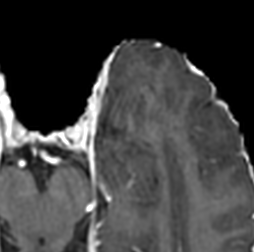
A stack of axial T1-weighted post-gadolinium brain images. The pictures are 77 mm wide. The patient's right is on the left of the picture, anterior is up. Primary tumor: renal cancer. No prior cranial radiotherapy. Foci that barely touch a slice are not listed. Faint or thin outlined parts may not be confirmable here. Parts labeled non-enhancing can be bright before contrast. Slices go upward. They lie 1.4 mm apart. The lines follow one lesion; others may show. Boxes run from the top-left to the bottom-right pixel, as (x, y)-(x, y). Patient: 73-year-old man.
Slice 1: the lesion has no outline here.
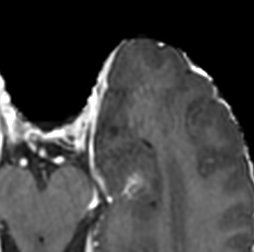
Slice 2: 7 × 4 mm, box (122, 175)-(140, 196).
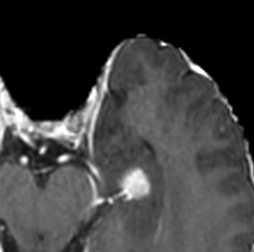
Slice 3: 12 × 11 mm, box (117, 165)-(149, 202).
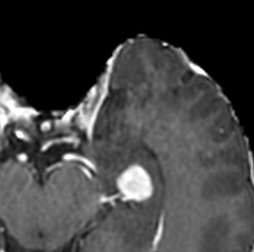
Slice 4: 13 × 13 mm, box (115, 163)-(155, 202).
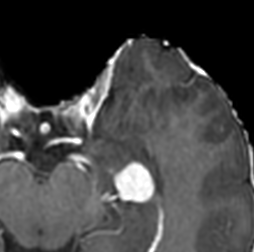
Slice 5: 14 × 13 mm, box (115, 161)-(156, 202).
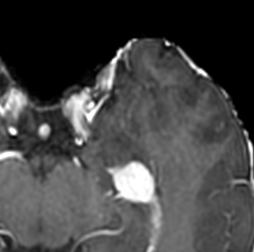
Slice 6: 17 × 13 mm, box (110, 161)-(156, 202).
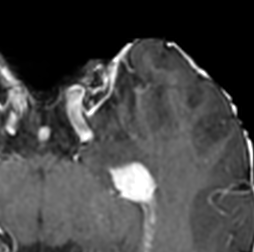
Slice 7: 16 × 13 mm, box (110, 161)-(156, 202).
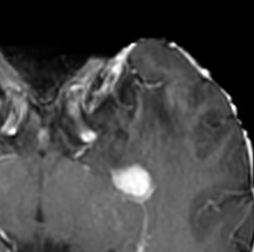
Slice 8: 14 × 10 mm, box (112, 165)-(155, 202).
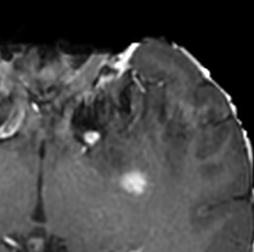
Slice 9: 10 × 9 mm, box (117, 168)-(148, 196).
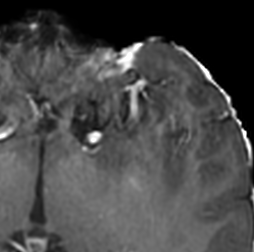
Slice 10: 5 × 4 mm, faint, box (126, 177)-(142, 191).
There is an enhancing lesion in the left cerebral hemisphere. Overall size: 17 × 13 mm axially, 12 mm craniocaudally; volume 1.1 mL.